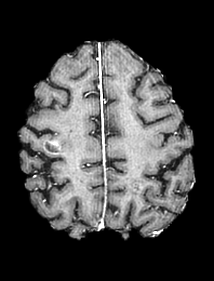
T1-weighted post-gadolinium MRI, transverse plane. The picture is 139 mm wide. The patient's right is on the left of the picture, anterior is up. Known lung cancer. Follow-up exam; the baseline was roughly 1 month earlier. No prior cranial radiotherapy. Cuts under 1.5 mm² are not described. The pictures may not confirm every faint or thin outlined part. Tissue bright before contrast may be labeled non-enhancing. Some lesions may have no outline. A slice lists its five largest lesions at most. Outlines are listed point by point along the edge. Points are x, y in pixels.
- In the right frontoparietal region there is a metastasis, 14 × 12 mm. Its center does not enhance. In the picture: outline 48,139 58,139 59,142 62,144 62,151 58,156 51,156 46,154 44,149 42,148 42,144.
- A faint lesion in the left parietal lobe measures 8 × 7 mm. Position: outline 134,183 142,183 144,186 143,191 140,193 133,191.